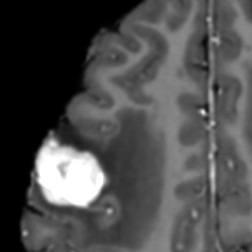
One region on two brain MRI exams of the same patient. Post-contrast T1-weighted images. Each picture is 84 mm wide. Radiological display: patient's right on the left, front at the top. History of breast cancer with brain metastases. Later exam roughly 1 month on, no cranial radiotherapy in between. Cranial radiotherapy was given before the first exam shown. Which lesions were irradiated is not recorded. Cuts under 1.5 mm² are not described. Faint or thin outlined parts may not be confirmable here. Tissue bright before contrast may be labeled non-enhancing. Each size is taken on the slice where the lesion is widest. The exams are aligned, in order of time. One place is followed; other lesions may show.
First exam: 27 × 22 mm, 5.3 mL.
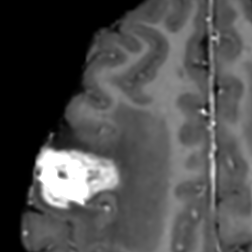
Second exam: 30 × 22 mm, 5.2 mL.
- The images follow a lesion in the right frontoparietal region.
- On the second exam, it is about the same size (27 and 30 mm).